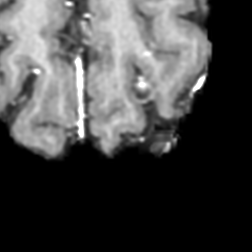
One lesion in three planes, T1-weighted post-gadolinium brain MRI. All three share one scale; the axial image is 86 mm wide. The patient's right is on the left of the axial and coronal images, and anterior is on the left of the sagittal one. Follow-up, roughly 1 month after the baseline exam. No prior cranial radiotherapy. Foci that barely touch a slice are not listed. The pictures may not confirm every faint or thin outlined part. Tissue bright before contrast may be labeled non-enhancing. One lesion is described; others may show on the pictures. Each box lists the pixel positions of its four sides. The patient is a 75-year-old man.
Axial: 9 × 9 mm, faint, box left=130, top=79, right=155, bottom=104.
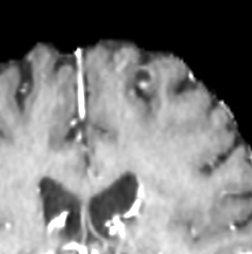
Coronal: 8 × 8 mm, faint, box left=132, top=67, right=155, bottom=87.
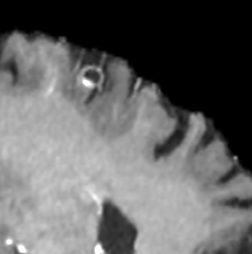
Sagittal: 9 × 8 mm, box left=79, top=67, right=104, bottom=87.
- The images show an enhancing nodule in the left frontal lobe.
- Overall size: 9 × 9 mm axially, 7 mm craniocaudally; volume 0.23 mL.
- About 27% of the lesion does not enhance.